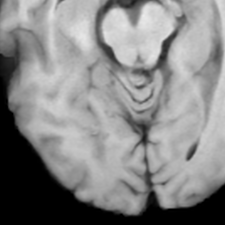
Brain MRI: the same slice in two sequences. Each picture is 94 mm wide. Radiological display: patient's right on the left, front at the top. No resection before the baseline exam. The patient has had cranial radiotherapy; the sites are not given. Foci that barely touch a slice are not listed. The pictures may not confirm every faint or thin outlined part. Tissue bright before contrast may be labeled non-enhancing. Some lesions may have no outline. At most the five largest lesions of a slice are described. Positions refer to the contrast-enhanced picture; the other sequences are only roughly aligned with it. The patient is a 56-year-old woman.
Unenhanced T1-weighted image.
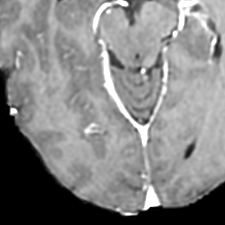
T1-weighted post-gadolinium image.
An enhancing metastasis in the right temporo-occipital region measures 9 × 5 mm.